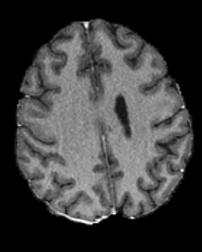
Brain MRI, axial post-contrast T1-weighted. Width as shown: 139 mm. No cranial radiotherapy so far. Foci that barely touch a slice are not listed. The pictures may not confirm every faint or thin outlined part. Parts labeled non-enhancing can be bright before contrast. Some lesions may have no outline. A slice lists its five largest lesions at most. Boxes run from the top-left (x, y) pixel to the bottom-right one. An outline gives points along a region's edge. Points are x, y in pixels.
Over the right parieto-occipital region there is a plaque-like enhancing deposit, 35 mm long and up to 3 mm thick. Position: outline 56,211 59,211 60,213 65,213 67,216 70,217 84,218 85,220 89,221 94,221 96,218 101,218 103,216 106,216 106,218 103,218 99,223 86,224 82,223 80,221 71,220 70,218 61,216 60,214 59,214 56,216. A lesion, 6 × 5 mm, lies in the left frontoparietal region. Its enhancement is faint at this level. Location in the picture: box (162, 110) to (169, 119).